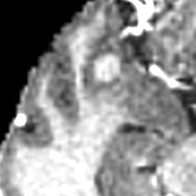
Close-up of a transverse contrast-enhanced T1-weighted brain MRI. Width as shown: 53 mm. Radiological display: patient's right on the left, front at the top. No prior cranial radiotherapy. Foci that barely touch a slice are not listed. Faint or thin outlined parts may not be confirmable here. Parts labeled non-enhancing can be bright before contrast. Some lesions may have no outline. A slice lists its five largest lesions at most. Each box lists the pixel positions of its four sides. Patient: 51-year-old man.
There is an enhancing lesion in the right temporo-insular region, measuring 8 × 7 mm. Position: box left=94, top=56, right=120, bottom=82.